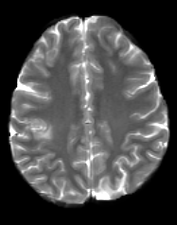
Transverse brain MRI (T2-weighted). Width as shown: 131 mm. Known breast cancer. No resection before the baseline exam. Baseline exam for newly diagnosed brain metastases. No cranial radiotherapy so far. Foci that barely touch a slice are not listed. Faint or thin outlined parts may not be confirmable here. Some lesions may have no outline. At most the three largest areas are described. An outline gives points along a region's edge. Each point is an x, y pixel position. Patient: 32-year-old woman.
- A lesion of 16 × 12 mm in the right frontoparietal region has surrounding bright signal, in keeping with edema, over 27 × 19 mm. Extent of the bright signal: outline (24, 117) (33, 118) (29, 123) (29, 126) (34, 132) (40, 132) (41, 130) (47, 130) (50, 125) (48, 124) (47, 121) (44, 119) (48, 118) (49, 120) (51, 120) (52, 126) (54, 127) (54, 139) (50, 140) (33, 139) (31, 134) (24, 130) (23, 123).
- Bright signal of 5 × 3 mm, in keeping with edema, borders a 12 × 11 mm lesion in the right frontal lobe. Extent of the bright signal: outline (43, 53) (45, 54) (45, 57) (44, 58) (39, 58) (41, 55) (41, 54) (42, 54).